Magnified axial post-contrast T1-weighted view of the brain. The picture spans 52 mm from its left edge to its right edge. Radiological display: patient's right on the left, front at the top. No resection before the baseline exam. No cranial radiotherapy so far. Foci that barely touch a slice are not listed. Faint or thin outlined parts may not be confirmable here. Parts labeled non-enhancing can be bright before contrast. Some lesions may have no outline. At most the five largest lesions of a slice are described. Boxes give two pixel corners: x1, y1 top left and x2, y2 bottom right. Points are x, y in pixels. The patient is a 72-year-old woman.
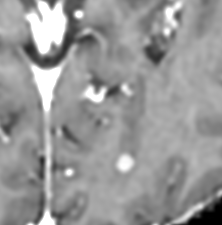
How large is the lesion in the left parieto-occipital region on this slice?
About 5 × 5 mm.
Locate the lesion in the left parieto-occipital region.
Box x1=116 y1=152 x2=137 y2=173.
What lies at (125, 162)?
There is an enhancing lesion in the left parieto-occipital region, measuring 5 × 5 mm.